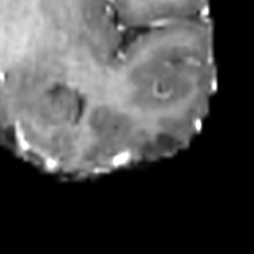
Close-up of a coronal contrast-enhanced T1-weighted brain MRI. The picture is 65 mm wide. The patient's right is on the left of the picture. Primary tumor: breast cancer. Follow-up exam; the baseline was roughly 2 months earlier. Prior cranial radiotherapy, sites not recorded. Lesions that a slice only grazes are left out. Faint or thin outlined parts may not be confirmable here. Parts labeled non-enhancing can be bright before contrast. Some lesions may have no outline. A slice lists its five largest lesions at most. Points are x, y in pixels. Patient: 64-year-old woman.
- A resection cavity of 13 × 7 mm lies in the left temporal lobe. Position: (166, 145).